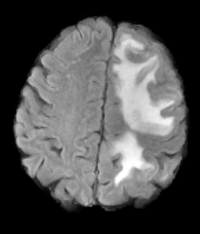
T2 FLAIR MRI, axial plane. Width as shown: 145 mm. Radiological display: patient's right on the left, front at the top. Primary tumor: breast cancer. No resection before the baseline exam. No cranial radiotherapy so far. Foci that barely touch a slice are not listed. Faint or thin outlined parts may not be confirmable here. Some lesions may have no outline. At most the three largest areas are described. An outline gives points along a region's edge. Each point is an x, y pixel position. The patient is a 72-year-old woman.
Findings: Edema of 80 × 42 mm surrounds an 18 × 12 mm lesion in the left frontal lobe. Extent of the bright signal: outline (123, 34) (130, 34) (145, 46) (140, 53) (127, 50) (130, 62) (135, 65) (147, 62) (149, 54) (146, 53) (159, 57) (156, 83) (151, 83) (148, 89) (154, 99) (162, 94) (175, 95) (175, 103) (161, 112) (165, 117) (174, 117) (168, 135) (131, 130) (124, 120) (116, 87) (119, 79) (113, 72) (114, 63) (120, 61) (114, 49) (120, 44). Bright signal of 40 × 26 mm, in keeping with edema, lies around a 22 × 16 mm lesion in the left parietal lobe. Extent of the bright signal: outline (127, 132) (132, 132) (136, 136) (138, 144) (141, 148) (143, 148) (142, 153) (145, 161) (142, 162) (133, 173) (133, 179) (125, 179) (117, 185) (114, 184) (114, 177) (121, 169) (121, 156) (112, 155) (111, 149) (113, 148) (114, 142) (122, 138). A further patch of bright signal, 11 × 8 mm, borders the same lesion. Extent of the bright signal: outline (162, 171) (168, 171) (168, 173) (170, 174) (168, 176) (167, 181) (163, 182) (155, 178) (158, 173) (160, 174).
Impression: Perilesional edema.